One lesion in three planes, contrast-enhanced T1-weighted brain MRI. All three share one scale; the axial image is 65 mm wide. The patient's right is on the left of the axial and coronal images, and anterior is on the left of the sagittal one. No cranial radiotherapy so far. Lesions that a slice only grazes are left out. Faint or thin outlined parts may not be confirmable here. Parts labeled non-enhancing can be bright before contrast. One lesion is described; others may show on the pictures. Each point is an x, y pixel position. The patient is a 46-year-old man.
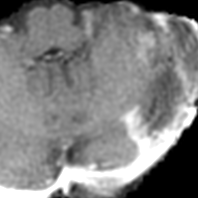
Axial: 15 mm long and up to 4 mm thick, (136, 114).
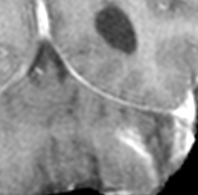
Coronal: 15 × 8 mm, (128, 135).
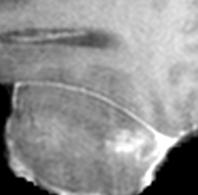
Sagittal: 15 × 11 mm in three parts, parts at (117, 142) and (145, 141) and (138, 155).
- There is enhancement along the surgical cavity in the left cerebellar hemisphere.
- It extends over 15 mm in the axial plane and 11 mm in height; volume 0.44 mL.